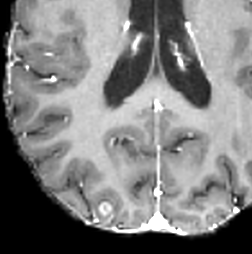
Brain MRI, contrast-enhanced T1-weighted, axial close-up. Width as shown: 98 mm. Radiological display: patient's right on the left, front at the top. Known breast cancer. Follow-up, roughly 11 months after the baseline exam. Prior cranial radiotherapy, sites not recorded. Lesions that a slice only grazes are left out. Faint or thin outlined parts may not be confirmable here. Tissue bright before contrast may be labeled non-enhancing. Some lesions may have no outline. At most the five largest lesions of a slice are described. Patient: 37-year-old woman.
Findings: In the right parieto-occipital region there is a metastasis, 6 × 6 mm.
Impression: Metastatic lesion in the right parieto-occipital region.